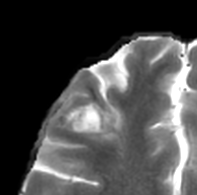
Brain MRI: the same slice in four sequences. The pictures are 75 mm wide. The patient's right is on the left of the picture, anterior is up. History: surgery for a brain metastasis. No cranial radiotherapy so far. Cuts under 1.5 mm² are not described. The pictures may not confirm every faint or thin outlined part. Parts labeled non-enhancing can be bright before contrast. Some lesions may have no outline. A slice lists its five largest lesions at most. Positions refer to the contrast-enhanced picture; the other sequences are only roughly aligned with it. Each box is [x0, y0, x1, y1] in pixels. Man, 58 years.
T2-weighted image.
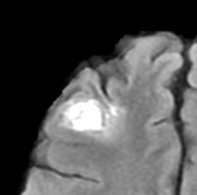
T2 FLAIR image.
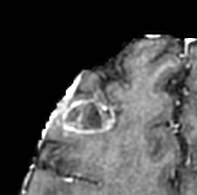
Post-contrast T1-weighted image.
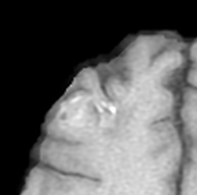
Unenhanced T1-weighted image.
There is a surgical cavity in the right frontal lobe, 14 × 10 mm on this slice. T2/FLAIR-bright signal of 16 × 12 mm, edema or treatment change, borders it. Position: box [68, 103, 103, 129]. There is enhancement along the surgical cavity in the right frontal lobe, measuring 22 mm long and up to 5 mm thick. It touches the same patch of bright signal. Location in the picture: box [60, 96, 116, 135].